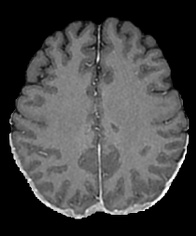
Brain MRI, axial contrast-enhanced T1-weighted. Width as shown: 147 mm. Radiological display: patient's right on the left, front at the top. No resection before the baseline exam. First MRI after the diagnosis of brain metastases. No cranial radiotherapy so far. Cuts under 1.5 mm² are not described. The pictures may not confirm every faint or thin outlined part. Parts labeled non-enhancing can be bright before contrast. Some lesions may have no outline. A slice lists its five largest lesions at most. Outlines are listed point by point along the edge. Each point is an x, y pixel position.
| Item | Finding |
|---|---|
| Lesions on this slice | 2 |
| Lesion 1 | sheet-like enhancing lesion over the right parieto-occipital region, 86 mm long and up to 6 mm thick; outline (11, 133) (11, 142) (15, 148) (14, 150) (17, 153) (18, 158) (21, 161) (23, 169) (32, 179) (36, 188) (44, 198) (52, 205) (61, 209) (73, 209) (74, 213) (78, 216) (84, 214) (88, 210) (88, 217) (81, 219) (67, 217) (50, 209) (49, 207) (46, 207) (36, 198) (30, 185) (27, 183) (27, 180) (16, 165) (16, 161) (13, 159) (13, 154) (11, 153) (11, 148) (9, 145) |
| Lesion 2 | sheet-like enhancing lesion over the left cerebral hemisphere, 82 mm long and up to 6 mm thick; outline (187, 135) (189, 135) (189, 144) (187, 146) (187, 153) (185, 160) (165, 196) (156, 204) (146, 209) (145, 211) (131, 213) (128, 215) (112, 214) (115, 209) (120, 211) (124, 210) (128, 207) (132, 207) (134, 204) (150, 203) (160, 196) (165, 188) (167, 181) (172, 177) (178, 166) (178, 163) (184, 155) |